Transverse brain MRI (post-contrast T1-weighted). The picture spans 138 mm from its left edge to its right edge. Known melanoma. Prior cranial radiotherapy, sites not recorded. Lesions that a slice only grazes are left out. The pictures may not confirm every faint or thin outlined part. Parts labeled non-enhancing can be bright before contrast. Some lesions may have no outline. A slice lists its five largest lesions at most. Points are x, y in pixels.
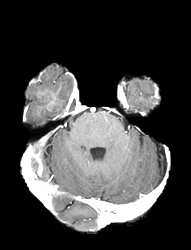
{"lesion 1": "metastasis in the right temporal lobe, 15 × 12 mm in three parts, with a part labeled non-enhancing; parts at (35, 93) and (31, 101) and (40, 105)"}